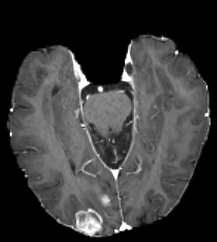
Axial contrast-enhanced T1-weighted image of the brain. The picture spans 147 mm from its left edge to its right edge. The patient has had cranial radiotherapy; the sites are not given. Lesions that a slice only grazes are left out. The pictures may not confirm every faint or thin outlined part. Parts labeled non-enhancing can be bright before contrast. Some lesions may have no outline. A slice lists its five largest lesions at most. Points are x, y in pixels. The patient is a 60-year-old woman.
Findings: This slice shows two metastases. There is a metastasis in the right parieto-occipital region, measuring 21 × 19 mm. It has a part labeled non-enhancing. Position: (89, 221). A metastasis, 9 × 6 mm, lies in the right parieto-occipital region. Position: (105, 200).
Impression: Multiple brain metastases.